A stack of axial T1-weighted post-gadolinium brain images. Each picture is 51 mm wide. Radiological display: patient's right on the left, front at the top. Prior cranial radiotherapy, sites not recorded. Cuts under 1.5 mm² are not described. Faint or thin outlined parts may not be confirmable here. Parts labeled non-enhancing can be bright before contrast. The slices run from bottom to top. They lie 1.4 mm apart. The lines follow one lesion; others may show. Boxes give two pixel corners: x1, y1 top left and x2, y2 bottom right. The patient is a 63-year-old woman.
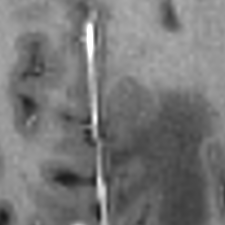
Slice 1: the lesion has no outline here.
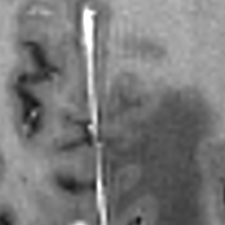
Slice 2: the lesion has no outline here.
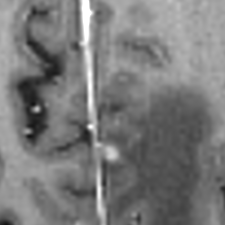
Slice 3: 6 × 4 mm, box x1=100 y1=143 x2=119 y2=165.
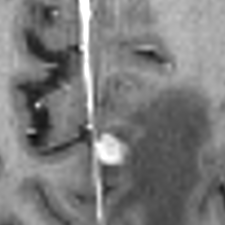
Slice 4: 8 × 7 mm, box x1=97 y1=134 x2=128 y2=165.
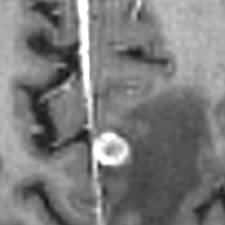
Slice 5: 10 × 9 mm, with a non-enhancing core, box x1=91 y1=128 x2=131 y2=168.
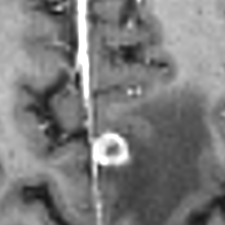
Slice 6: 9 × 8 mm, with a non-enhancing core, box x1=91 y1=134 x2=128 y2=165.
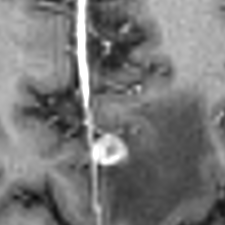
Slice 7: 9 × 8 mm, with a non-enhancing core, box x1=91 y1=134 x2=128 y2=165.
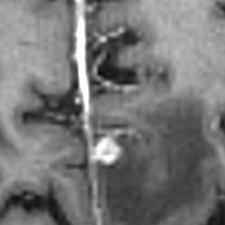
Slice 8: 7 × 6 mm, box x1=97 y1=137 x2=122 y2=165.
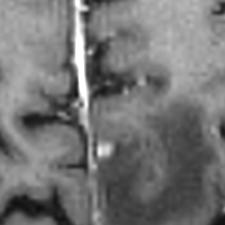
Slice 9: 5 × 4 mm, box x1=97 y1=143 x2=116 y2=159.
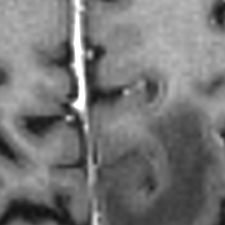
Slice 10: the lesion has no outline here.
- The images show an enhancing nodule in the left parietal lobe.
- Overall size: 10 × 9 mm axially, 11 mm craniocaudally; volume 0.35 mL.
- The non-enhancing core makes up 12% of its volume.